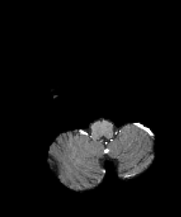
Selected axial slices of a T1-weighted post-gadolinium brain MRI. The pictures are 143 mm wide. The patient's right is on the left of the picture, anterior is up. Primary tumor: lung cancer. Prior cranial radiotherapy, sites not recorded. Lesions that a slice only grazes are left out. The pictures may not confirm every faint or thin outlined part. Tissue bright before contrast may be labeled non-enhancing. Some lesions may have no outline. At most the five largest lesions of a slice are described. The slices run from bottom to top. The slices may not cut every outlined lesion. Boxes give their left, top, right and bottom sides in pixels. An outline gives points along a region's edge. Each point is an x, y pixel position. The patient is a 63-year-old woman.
Slice 1: Enhancing lesion in the cerebellum near the midline, 5 × 4 mm.
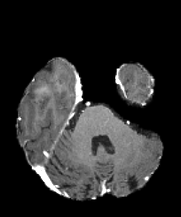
Slice 2: Enhancing nodule in the left cerebellar hemisphere, 3 mm.
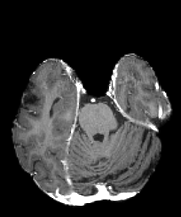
Slice 3: No lesion marked on this slice.
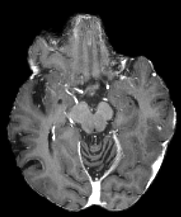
Slice 4: Enhancing metastasis in the left temporal lobe, 5 mm.
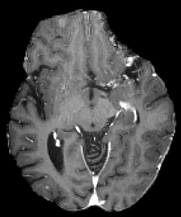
Slice 5: Enhancing nodule in the right parieto-occipital region, 5 mm.
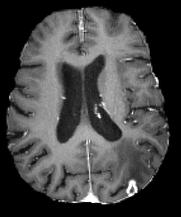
Slice 6: Enhancing metastasis in the left parieto-occipital region, 14 × 9 mm.
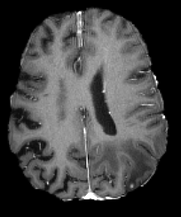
Slice 7: Metastasis in the left parieto-occipital region, 5 × 4 mm.
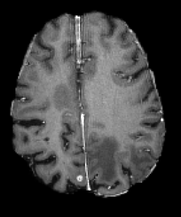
Slice 8: Enhancing lesion in the paramedian parieto-occipital region, 6 × 6 mm.
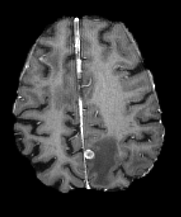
Slice 9: Metastasis in the right frontal lobe, 5 mm; metastasis in the left parietal lobe, 10 × 9 mm.
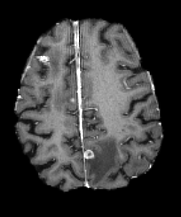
Slice 10: Metastasis in the right frontal lobe, 11 × 7 mm; enhancing lesion in the paramedian frontal region, 4 mm; enhancing metastasis in the left parietal lobe, 10 × 8 mm.
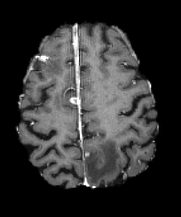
Slice 11: Enhancing metastasis in the right frontal lobe, 10 × 7 mm; metastasis in the paramedian frontal region, 9 × 6 mm; enhancing lesion in the left parietal lobe, 5 × 4 mm.
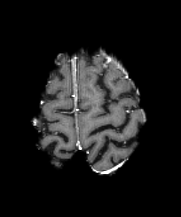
Slice 12: No lesion marked on this slice.
Number of metastases: nine; total tumor volume 1.7 mL. The largest by volume, 14 × 9 mm, is in the left parieto-occipital region. Supratentorial: seven; infratentorial: two.